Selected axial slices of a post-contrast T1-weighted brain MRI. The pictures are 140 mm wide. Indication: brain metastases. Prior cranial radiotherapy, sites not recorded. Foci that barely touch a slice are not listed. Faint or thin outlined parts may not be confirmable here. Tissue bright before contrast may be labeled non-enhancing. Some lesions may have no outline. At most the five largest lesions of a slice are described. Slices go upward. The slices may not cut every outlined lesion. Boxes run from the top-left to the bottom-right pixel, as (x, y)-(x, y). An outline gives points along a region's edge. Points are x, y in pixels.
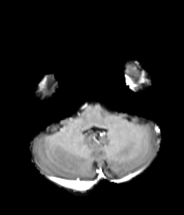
Slice 1: No lesion marked on this slice.
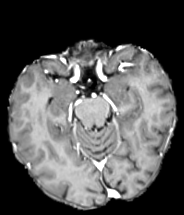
Slice 2: No metastasis recorded here.
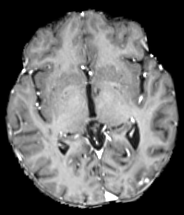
Slice 3: Sheet-like enhancing lesion over the left parieto-occipital region, 23 mm from end to end in two parts, parts at outline (142, 177) (145, 178) (148, 177) (151, 181) (152, 179) (154, 179) (154, 181) (152, 184) (152, 186) (148, 187) (144, 192) (138, 193) (146, 185) (145, 184) (143, 186) (140, 186) (139, 187) (137, 186) (137, 183) (141, 180) and (157, 174).
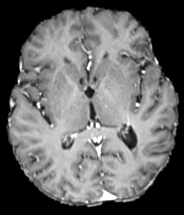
Slice 4: Plaque-like enhancing deposit over the left parieto-occipital region, 9 × 3 mm, outline (150, 181) (153, 181) (152, 185) (151, 185) (149, 188) (145, 190) (144, 188) (149, 184).
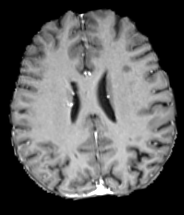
Slice 5: No lesion marked on this slice.
A single metastasis is outlined over the left parieto-occipital region: 23 × 10 mm, 0.59 mL.